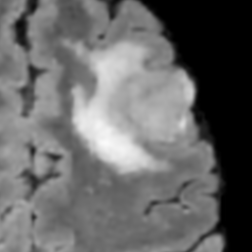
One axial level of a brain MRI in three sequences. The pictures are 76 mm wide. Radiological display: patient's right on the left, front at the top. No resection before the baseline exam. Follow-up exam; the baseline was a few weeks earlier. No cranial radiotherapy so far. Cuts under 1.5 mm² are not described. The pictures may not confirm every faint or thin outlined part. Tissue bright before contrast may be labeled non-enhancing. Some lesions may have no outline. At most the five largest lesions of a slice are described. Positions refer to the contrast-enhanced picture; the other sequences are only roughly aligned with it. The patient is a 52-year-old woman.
FLAIR image.
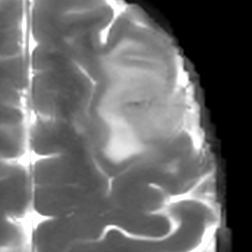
T2-weighted image.
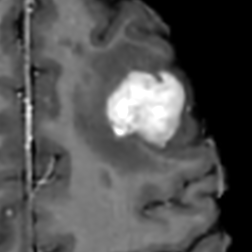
Contrast-enhanced T1-weighted image.
{"lesion 1": "enhancing lesion in the left frontal lobe, 26 × 24 mm, edema 42 × 32 mm"}